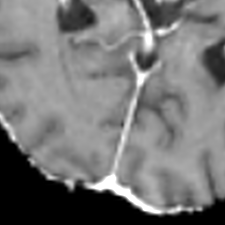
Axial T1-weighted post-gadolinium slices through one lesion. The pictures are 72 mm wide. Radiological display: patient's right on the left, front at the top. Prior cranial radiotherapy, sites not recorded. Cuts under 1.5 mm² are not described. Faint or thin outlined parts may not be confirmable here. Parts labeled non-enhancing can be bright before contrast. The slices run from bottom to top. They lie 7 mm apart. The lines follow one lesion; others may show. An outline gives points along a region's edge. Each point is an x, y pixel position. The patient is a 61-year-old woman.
Slice 1: the lesion has no outline here.
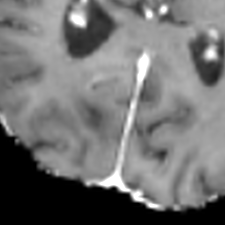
Slice 2: 6 × 3 mm, faint, outline (96, 73) (102, 74) (102, 79) (96, 81) (92, 87) (87, 88) (87, 82) (91, 80) (93, 75).
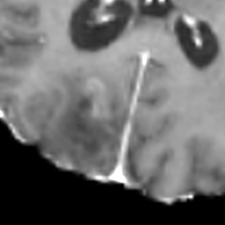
Slice 3: 14 mm long and up to 5 mm thick, faint, outline (87, 78) (99, 78) (106, 83) (108, 117) (89, 117) (95, 95) (85, 93) (84, 84).
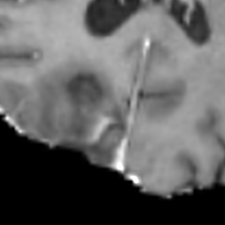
Slice 4: 15 × 8 mm, outline (101, 101) (108, 104) (109, 114) (115, 118) (115, 123) (109, 127) (105, 137) (89, 145) (87, 126).
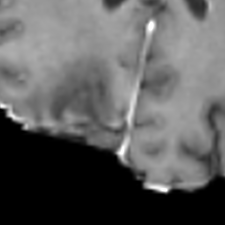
Slice 5: 23 × 11 mm in two parts, faint, parts at outline (68, 104) (73, 108) (85, 109) (95, 119) (95, 124) (88, 126) (79, 137) (61, 130) (52, 130) (52, 124) (62, 115) and outline (101, 109) (122, 121) (117, 130) (100, 123).
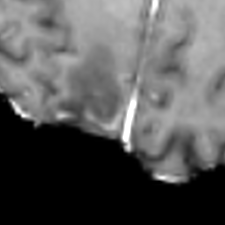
Slice 6: 12 mm long and up to 5 mm thick, outline (87, 109) (97, 117) (116, 119) (117, 130) (109, 136) (107, 133) (100, 132) (96, 125) (93, 130) (89, 130) (84, 124) (84, 112).
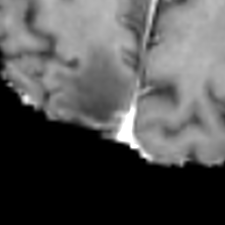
Slice 7: the lesion has no outline here.
Findings: The images show enhancement along the surgical cavity in the right parieto-occipital region. It extends over 23 mm in the axial plane and 34 mm in height; volume 2.0 mL.